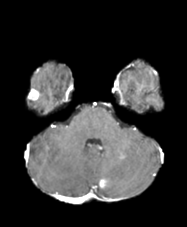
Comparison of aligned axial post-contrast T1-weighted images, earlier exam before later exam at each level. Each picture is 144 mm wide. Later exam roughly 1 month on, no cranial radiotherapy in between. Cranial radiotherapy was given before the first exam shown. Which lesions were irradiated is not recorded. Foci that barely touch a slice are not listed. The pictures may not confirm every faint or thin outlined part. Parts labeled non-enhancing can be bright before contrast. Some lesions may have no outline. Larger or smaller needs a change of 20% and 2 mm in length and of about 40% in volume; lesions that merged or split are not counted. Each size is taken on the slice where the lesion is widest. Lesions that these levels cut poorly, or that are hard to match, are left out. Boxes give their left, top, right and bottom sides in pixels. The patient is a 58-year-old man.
Level 1, earlier: lesion in the right temporal lobe, 11 mm, box left=27, top=88, right=40, bottom=102; lesion in the left medial cerebellum, 9 mm, box left=99, top=179, right=108, bottom=189.
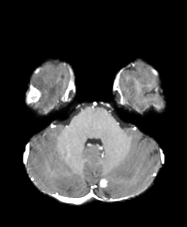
Level 1, later: the lesion in the right temporal lobe has grown from 11 to 16 mm, box left=25, top=86, right=40, bottom=105; the lesion in the left medial cerebellum measures 9 mm, previously 9 mm (volume 0.24 to 0.20 mL), box left=99, top=178, right=107, bottom=189.
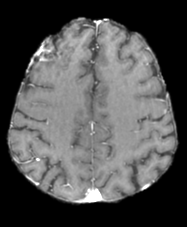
Level 2, earlier: enhancement along the surgical cavity in the right frontal lobe, 20 mm, box left=37, top=49, right=56, bottom=62; lesion in the left frontoparietal region, 4 mm, box left=164, top=109, right=167, bottom=114.
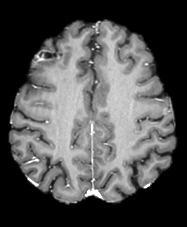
Level 2, later: the enhancing tissue at the cavity margin in the right frontal lobe measures 19 mm against 20 mm before (volume 1.1 to 0.74 mL), box left=36, top=50, right=54, bottom=62; the lesion in the left frontoparietal region is larger: 7 mm, previously 4 mm (volume 0.02 to 0.09 mL), box left=162, top=107, right=170, bottom=115.
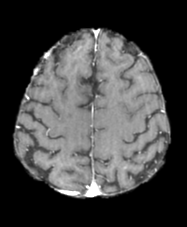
Level 3, earlier: lesion in the left parietal lobe, 3 mm, faint, box left=123, top=165, right=126, bottom=169.
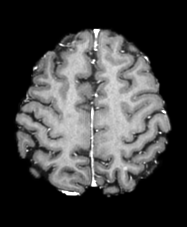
Level 3, later: the lesion in the left parietal lobe measures 4 mm against 3 mm before (volume 0.01 to 0.03 mL), box left=123, top=167, right=127, bottom=171.
{"changes": "two larger"}